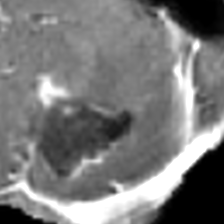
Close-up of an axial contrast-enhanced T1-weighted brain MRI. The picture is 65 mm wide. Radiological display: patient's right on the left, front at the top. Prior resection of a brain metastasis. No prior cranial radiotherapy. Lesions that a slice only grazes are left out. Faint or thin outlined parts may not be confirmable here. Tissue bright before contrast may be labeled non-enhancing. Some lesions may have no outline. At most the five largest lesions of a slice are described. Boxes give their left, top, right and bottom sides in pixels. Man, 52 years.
A resection cavity of 30 × 24 mm lies in the left cerebellar hemisphere. Position: box left=30, top=97, right=133, bottom=184. Enhancement along the surgical cavity, 15 × 11 mm in two parts, lies in the left medial cerebellum. In the picture: parts at box left=36, top=72, right=75, bottom=111 and box left=62, top=104, right=76, bottom=114. There is enhancing tissue at the cavity margin in the left cerebellar hemisphere, measuring 2 mm. It barely stands out from the surrounding brain here. Location in the picture: box left=77, top=162, right=82, bottom=167. There is enhancement along the surgical cavity in the left cerebellar hemisphere, measuring 5 × 3 mm. Location in the picture: box left=93, top=150, right=108, bottom=162.